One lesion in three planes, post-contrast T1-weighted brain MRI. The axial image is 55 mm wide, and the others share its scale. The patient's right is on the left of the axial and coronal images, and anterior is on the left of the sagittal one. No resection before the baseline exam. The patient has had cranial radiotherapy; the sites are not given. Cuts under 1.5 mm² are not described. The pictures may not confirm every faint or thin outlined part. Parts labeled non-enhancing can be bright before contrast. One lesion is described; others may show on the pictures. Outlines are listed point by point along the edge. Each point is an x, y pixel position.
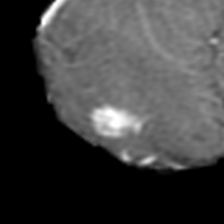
Axial: 14 × 8 mm, outline 102,103 129,110 145,120 143,129 123,139 97,135 87,115.
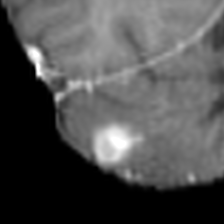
Coronal: 14 × 11 mm, outline 108,121 130,126 144,137 120,166 96,166 89,150 90,133.
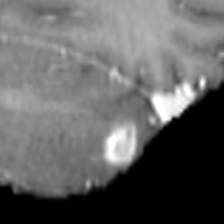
Sagittal: 12 × 9 mm, outline 116,121 134,121 138,128 138,156 128,167 104,159 104,139.
Findings: The images show an enhancing metastasis in the right cerebellar hemisphere. Overall size: 14 × 8 mm axially, 11 mm craniocaudally; volume 0.64 mL.